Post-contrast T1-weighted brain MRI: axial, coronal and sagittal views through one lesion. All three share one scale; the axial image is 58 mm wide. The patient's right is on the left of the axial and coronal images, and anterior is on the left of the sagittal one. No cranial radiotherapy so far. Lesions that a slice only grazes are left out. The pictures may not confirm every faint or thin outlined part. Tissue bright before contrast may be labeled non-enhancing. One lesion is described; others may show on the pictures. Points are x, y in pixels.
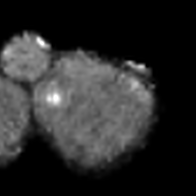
Axial: 6 × 6 mm, (53, 98).
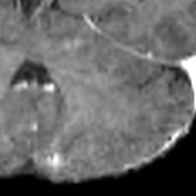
Coronal: 6 × 5 mm, (54, 163).
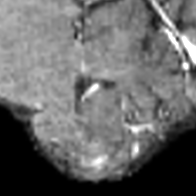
Sagittal: 6 × 5 mm, (97, 162).
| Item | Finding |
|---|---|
| Lesion | metastasis in the left medial cerebellum |
| Size | 6 × 6 mm axial, 5 mm high, 0.09 mL |